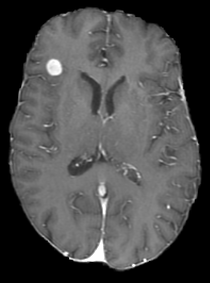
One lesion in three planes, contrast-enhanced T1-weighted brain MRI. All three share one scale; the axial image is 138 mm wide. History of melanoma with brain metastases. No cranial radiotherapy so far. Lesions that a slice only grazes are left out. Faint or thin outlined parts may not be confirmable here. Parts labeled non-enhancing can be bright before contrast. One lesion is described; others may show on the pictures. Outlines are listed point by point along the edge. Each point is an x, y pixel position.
Axial: 14 × 12 mm, outline 52,57 63,63 63,73 58,77 51,77 45,70 46,61.
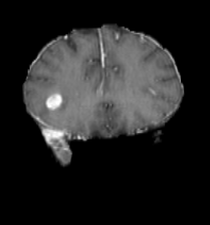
Coronal: 14 × 11 mm, outline 52,92 59,92 63,95 63,104 60,108 53,108 51,111 48,111 45,105 45,99.
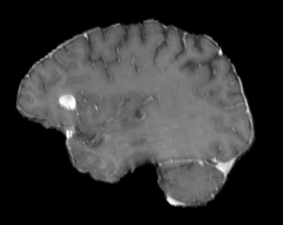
Sagittal: 16 × 13 mm, outline 67,92 71,92 77,98 78,107 76,111 71,111 69,108 67,111 63,111 57,101 60,93 64,94.
There is an enhancing metastasis in the right frontal lobe. Overall size: 14 × 12 mm axially, 12 mm craniocaudally; volume 1.0 mL. About 5% of the lesion does not enhance.